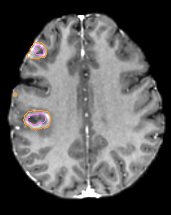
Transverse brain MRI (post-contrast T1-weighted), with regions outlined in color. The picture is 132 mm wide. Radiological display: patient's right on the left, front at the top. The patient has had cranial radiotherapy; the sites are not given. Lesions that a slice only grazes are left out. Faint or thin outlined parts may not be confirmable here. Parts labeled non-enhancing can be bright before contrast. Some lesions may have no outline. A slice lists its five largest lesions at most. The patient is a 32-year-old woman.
Orange: tumor; magenta: non-enhancing core.
Findings: Three metastases lie at this level. There is a poorly enhancing lesion in the right frontal region, measuring 2 mm. A metastasis, 20 × 15 mm, lies in the right frontoparietal region. It enhances as a rim around a non-enhancing center. An enhancing metastasis in the right frontal lobe measures 15 × 13 mm. A non-enhancing core lies within it.